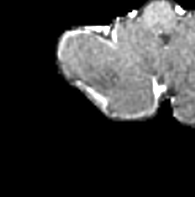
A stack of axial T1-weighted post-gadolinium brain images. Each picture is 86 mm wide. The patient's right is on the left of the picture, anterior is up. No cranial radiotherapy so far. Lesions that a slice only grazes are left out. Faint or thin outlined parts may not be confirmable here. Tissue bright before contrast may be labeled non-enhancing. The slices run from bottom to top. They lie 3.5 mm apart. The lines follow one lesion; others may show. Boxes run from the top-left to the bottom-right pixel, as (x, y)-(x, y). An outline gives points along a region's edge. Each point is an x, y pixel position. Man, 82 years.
Slice 1: the lesion has no outline here.
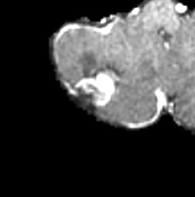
Slice 2: 18 × 15 mm in two parts, parts at outline (111, 68) (115, 70) (121, 80) (115, 83) (115, 94) (110, 101) (106, 98) (106, 95) (110, 93) (110, 87) (108, 85) (85, 85) (81, 83) (83, 79) (92, 79) (96, 71) (104, 71) and outline (92, 69) (95, 70) (94, 74) (91, 73).
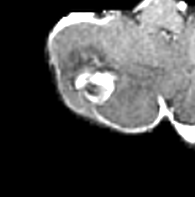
Slice 3: 20 × 16 mm in four parts, largest parts at outline (76, 79) (84, 79) (85, 83) (76, 85) and outline (85, 51) (86, 53) (88, 54) (89, 53) (95, 54) (100, 62) (103, 64) (102, 68) (97, 68) (95, 65) (93, 65) (91, 63) (90, 57) (89, 55) (86, 59) (82, 59) (80, 57) (80, 54) and outline (93, 70) (95, 71) (110, 71) (113, 75) (117, 75) (118, 80) (115, 83) (112, 83) (111, 81) (107, 80) (107, 77) (104, 74) (95, 74).
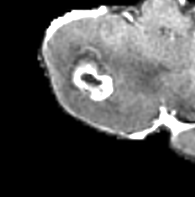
Slice 4: 13 × 12 mm in two parts, parts at outline (81, 60) (85, 60) (87, 63) (94, 63) (96, 69) (76, 69) and outline (81, 47) (94, 47) (99, 49) (101, 59) (96, 58) (95, 55) (91, 55) (91, 52) (88, 50) (80, 54) (79, 50).
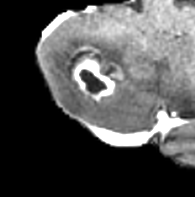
Slice 5: 26 mm long and up to 4 mm thick, outline (79, 47) (94, 47) (97, 49) (101, 49) (101, 53) (93, 55) (92, 57) (95, 60) (99, 60) (101, 64) (110, 64) (111, 63) (117, 64) (123, 71) (123, 80) (121, 81) (115, 80) (115, 71) (113, 69) (102, 69) (93, 60) (80, 56) (85, 55) (88, 53) (93, 54) (94, 52) (91, 50) (82, 50) (74, 58) (70, 58) (69, 56) (74, 52) (74, 49).
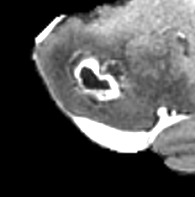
Slice 6: 30 × 11 mm in three parts, parts at outline (80, 49) (81, 50) (91, 50) (91, 54) (90, 55) (81, 54) (79, 56) (79, 58) (75, 59) (72, 63) (68, 63) (68, 60) (72, 57) (74, 51) and outline (106, 60) (121, 60) (123, 70) (119, 71) (117, 65) (109, 65) (106, 69) (101, 69) (101, 63) (104, 63) and outline (120, 75) (127, 77) (129, 87) (122, 87) (120, 84) (117, 85) (118, 76).
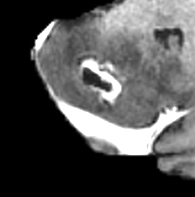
Slice 7: 24 × 7 mm in two parts, parts at outline (84, 50) (95, 50) (98, 55) (95, 55) (94, 54) (86, 54) (85, 55) (82, 55) (79, 58) (79, 54) (82, 53) and outline (106, 60) (110, 60) (115, 65) (123, 79) (127, 79) (125, 84) (121, 82) (120, 79) (113, 79) (113, 75) (110, 70) (102, 68) (102, 64).
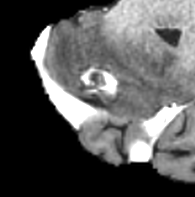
Slice 8: 4 mm, box (101, 70)-(110, 74).
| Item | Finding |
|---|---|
| Lesion | enhancing tissue at the cavity margin in the right cerebellar hemisphere |
| Size | 30 mm in the axial plane and 24 mm in height, 1.5 mL |